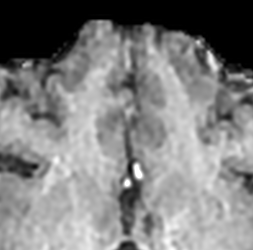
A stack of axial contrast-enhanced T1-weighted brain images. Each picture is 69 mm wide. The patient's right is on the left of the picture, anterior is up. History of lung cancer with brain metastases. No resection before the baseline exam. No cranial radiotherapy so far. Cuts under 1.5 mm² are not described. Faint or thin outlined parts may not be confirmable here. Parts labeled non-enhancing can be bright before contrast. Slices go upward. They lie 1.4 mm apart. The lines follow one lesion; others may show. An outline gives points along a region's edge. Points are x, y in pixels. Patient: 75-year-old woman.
Slice 1: the lesion has no outline here.
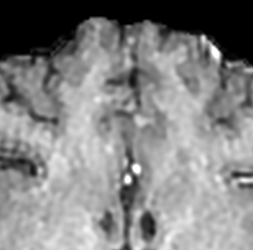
Slice 2: 6 × 4 mm, outline 137,111 145,117 153,118 155,123 148,123 139,129 134,123.
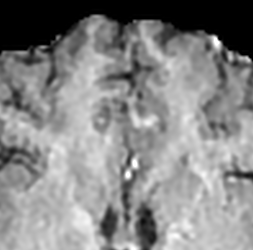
Slice 3: 8 × 8 mm, outline 142,102 154,109 159,120 152,128 137,128 130,118 131,110.
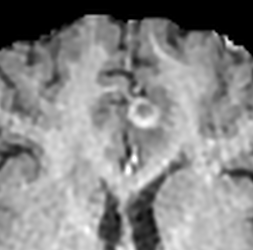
Slice 4: 10 × 9 mm, with a non-enhancing core, outline 136,97 151,99 161,108 161,120 155,128 141,130 128,120 130,104.
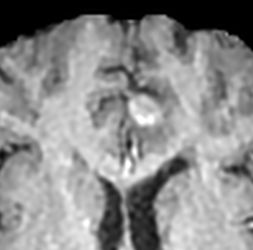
Slice 5: 10 × 9 mm, outline 140,94 156,100 161,108 161,122 152,128 136,125 130,113 129,101.
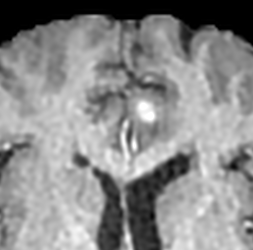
Slice 6: 8 × 8 mm, outline 141,97 153,100 161,108 153,125 133,119 133,101.
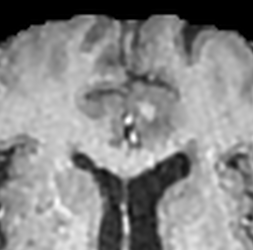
Slice 7: 6 × 4 mm, outline 143,99 157,108 153,121 143,117 135,106.
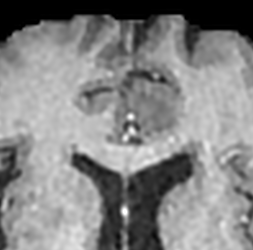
Slice 8: the lesion has no outline here.
{"lesion": "metastasis in the left frontal lobe", "size": "10 × 9 mm axial, 8 mm high, 0.32 mL", "non-enhancing core": "6%"}